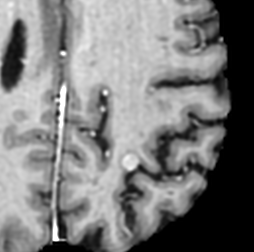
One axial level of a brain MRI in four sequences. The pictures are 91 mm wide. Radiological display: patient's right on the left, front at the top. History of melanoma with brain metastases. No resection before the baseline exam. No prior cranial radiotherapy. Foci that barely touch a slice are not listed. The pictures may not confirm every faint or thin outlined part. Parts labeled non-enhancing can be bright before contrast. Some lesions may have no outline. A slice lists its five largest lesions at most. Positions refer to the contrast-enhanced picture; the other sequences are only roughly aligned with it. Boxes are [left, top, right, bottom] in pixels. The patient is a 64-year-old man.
Contrast-enhanced T1-weighted image.
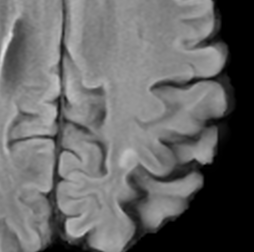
T2 FLAIR image.
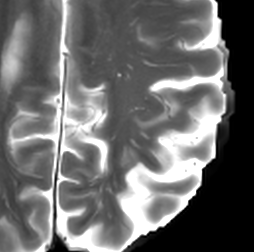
T2-weighted image.
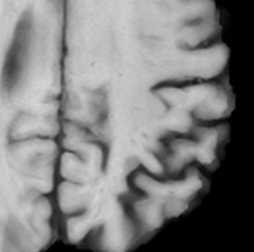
Pre-contrast T1-weighted image.
An enhancing nodule, 7 × 7 mm, lies in the left parietal lobe. Bright T2/FLAIR signal (edema) of 8 × 4 mm is outlined beside it. Location in the picture: box [121, 154, 139, 172].